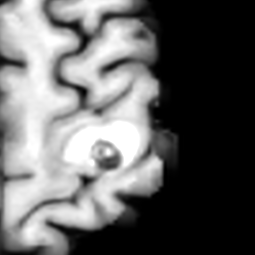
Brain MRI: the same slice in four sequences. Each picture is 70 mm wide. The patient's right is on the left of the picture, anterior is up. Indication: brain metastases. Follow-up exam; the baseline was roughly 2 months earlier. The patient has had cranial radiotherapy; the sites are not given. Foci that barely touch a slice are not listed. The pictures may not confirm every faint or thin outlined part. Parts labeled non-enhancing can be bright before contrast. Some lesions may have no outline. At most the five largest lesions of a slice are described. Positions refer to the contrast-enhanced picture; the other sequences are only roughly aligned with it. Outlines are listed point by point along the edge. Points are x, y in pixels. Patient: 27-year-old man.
Pre-contrast T1-weighted image.
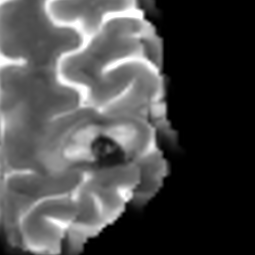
T2-weighted image.
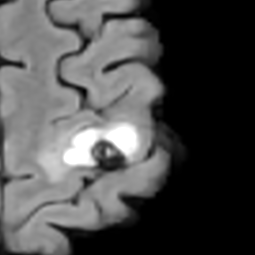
T2 FLAIR image.
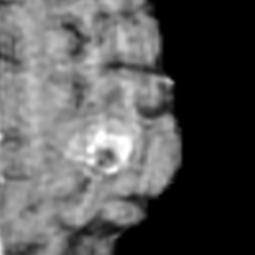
Contrast-enhanced T1-weighted image.
- In the left frontoparietal region there is a metastasis, 23 × 16 mm. It has a part labeled non-enhancing. Edema of 16 × 11 mm is outlined next to it on this slice. Location in the picture: outline 101,116 104,122 135,123 141,131 141,145 125,168 93,179 82,169 63,163 61,149 72,135.